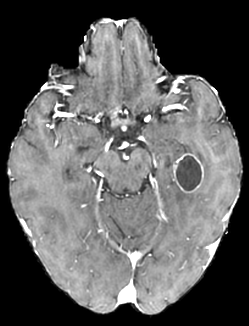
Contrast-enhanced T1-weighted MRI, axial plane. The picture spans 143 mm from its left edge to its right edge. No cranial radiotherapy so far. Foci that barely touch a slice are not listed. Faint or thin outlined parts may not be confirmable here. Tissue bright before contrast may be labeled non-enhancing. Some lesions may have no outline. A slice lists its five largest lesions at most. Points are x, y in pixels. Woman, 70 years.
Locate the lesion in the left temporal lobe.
(188, 171).
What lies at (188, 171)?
There is a ring-enhancing lesion in the left temporal lobe, measuring 24 × 19 mm. It is ring-enhancing.
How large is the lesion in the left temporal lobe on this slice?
About 24 × 19 mm.